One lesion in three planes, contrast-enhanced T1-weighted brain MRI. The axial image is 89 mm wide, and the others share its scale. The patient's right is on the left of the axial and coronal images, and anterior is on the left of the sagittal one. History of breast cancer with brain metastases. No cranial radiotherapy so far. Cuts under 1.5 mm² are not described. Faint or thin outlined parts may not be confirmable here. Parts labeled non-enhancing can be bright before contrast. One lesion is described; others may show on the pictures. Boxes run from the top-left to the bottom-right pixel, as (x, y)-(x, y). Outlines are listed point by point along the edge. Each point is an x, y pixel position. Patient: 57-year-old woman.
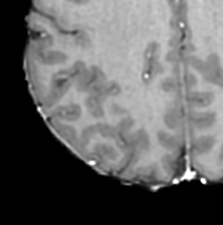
Axial: 21 mm long and up to 2 mm thick, faint, (52, 129).
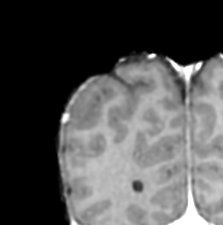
Coronal: 15 mm long and up to 2 mm thick, faint, outline (93, 78) (94, 81) (81, 93) (79, 98) (75, 101) (75, 104) (71, 107) (68, 107) (70, 101) (73, 98) (73, 96) (76, 92) (80, 89) (81, 86) (86, 81).
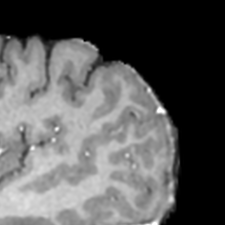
Sagittal: 21 mm from end to end in two parts, faint, parts at box (126, 65)-(134, 72) and outline (137, 77) (142, 78) (147, 86) (152, 89) (152, 92) (158, 100) (160, 107) (154, 104) (152, 98) (148, 95) (146, 88) (138, 82).
{"lesion": "sheet-like enhancing lesion over the right parietal region", "size": "21 mm in the axial plane and 18 mm in height, 0.22 mL"}